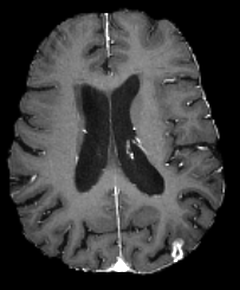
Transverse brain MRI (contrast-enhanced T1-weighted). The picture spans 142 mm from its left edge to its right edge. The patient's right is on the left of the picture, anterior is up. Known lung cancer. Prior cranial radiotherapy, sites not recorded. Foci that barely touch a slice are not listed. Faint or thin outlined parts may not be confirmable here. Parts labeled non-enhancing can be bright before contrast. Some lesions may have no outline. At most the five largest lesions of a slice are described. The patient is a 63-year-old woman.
In the left parieto-occipital region there is a metastatic lesion, 15 × 9 mm. It has a non-enhancing center.